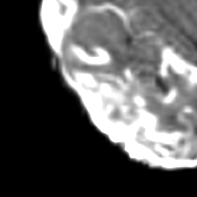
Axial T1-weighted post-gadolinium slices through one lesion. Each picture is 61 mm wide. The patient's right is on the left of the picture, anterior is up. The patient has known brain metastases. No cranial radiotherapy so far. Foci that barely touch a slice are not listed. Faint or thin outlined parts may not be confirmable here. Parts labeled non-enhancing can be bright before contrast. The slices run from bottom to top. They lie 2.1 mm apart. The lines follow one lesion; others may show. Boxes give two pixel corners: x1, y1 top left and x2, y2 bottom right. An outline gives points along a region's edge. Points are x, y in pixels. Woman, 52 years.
Slice 1: the lesion has no outline here.
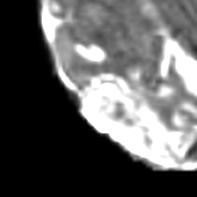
Slice 2: 10 × 4 mm in two parts, parts at outline 92,78 99,82 99,88 93,92 86,92 85,88 and outline 103,74 113,74 113,76 103,76.
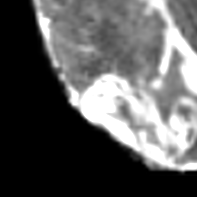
Slice 3: 11 mm long and up to 3 mm thick, outline 112,69 116,75 113,76 109,81 103,81 101,83 101,89 98,92 86,91 92,85 94,81 98,79 101,74 107,74.
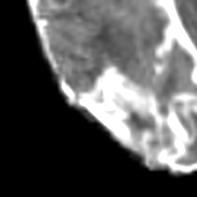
Slice 4: 13 mm long and up to 4 mm thick, outline 108,65 114,65 117,73 105,74 101,78 103,98 100,103 95,103 92,96 94,82 99,78 101,70 106,69.
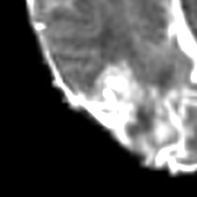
Slice 5: 15 mm long and up to 4 mm thick, outline 118,60 124,60 127,64 132,65 137,73 127,74 124,70 119,70 110,79 108,86 102,89 104,92 108,93 110,100 109,103 104,103 103,93 94,86 94,82 98,79 102,69 106,69 108,65 114,65.
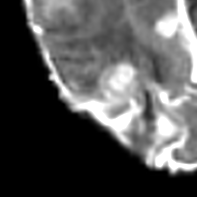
Slice 6: 15 mm long and up to 3 mm thick, outline 116,60 129,60 137,68 126,69 120,67 108,78 108,85 114,90 117,102 104,103 103,100 106,97 101,89 101,74 108,65 113,64.
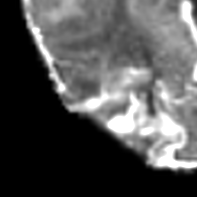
Slice 7: 12 mm long and up to 3 mm thick, outline 118,67 136,67 142,71 141,79 136,76 120,76 117,78 117,88 124,94 126,92 130,93 124,99 114,97 114,76.
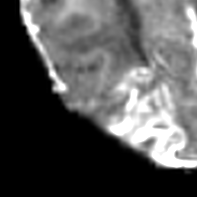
Slice 8: 10 × 6 mm, outline 133,67 138,68 142,75 141,83 126,81 125,91 117,92 114,88 115,80.
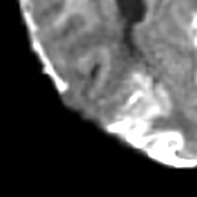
Slice 9: 3 mm, box x1=130 y1=74 x2=139 y2=83.
There is enhancement along the surgical cavity in the right temporo-occipital region. It extends over 15 mm in the axial plane and 17 mm in height; volume 0.47 mL.